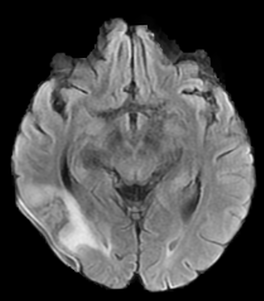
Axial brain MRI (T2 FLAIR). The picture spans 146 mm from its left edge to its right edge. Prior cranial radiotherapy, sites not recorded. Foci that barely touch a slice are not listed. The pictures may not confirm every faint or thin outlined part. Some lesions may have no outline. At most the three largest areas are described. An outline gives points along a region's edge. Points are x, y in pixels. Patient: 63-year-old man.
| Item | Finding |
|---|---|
| Edema 1 | 57 × 28 mm in the right cerebral hemisphere; outline 42,185 52,185 59,190 66,190 76,199 82,212 91,223 94,233 105,244 107,243 107,239 110,240 112,249 108,256 101,251 91,249 82,256 67,251 59,251 57,244 66,245 73,237 73,230 70,225 71,216 59,201 52,201 42,208 33,207 30,204 32,187 |